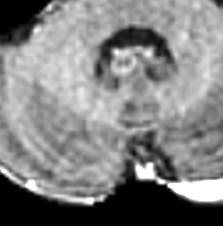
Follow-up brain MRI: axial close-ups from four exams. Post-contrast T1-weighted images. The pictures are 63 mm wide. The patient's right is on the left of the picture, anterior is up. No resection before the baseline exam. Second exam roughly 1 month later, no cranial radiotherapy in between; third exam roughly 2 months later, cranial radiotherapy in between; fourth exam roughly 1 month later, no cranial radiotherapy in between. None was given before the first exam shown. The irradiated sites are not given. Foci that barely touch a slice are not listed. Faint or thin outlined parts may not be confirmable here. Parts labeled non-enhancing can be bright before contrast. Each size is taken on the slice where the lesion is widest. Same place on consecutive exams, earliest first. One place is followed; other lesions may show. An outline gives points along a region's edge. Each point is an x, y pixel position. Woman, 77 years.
First exam: 11 × 9 mm, 0.24 mL, outline 115,47 132,49 133,53 140,57 140,65 136,66 131,74 118,74 111,70 110,64 115,59 111,49.
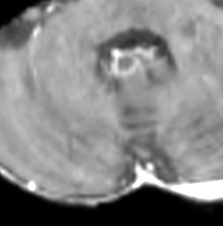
Second exam: 10 × 9 mm, 0.29 mL, outline 119,46 127,46 130,53 142,58 142,71 127,74 122,78 111,70 110,59 117,53.
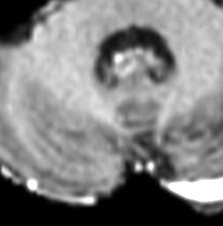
Third exam: 8 × 7 mm, 0.14 mL, outline 116,54 127,54 131,61 139,61 140,68 131,71 127,76 119,76.
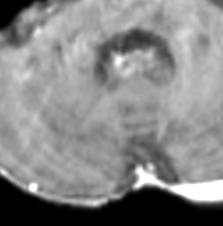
Fourth exam: 8 × 5 mm, 0.08 mL, outline 112,54 126,57 134,70 126,74 116,73 115,58.
Target: a metastasis in the cerebellum near the midline. On the second exam, it measures 10 mm, previously 11 mm (volume 0.24 to 0.29 mL). On the third exam, it decreased from 10 to 8 mm. On the fourth exam, it measures 8 mm against 8 mm before (volume 0.14 to 0.08 mL).